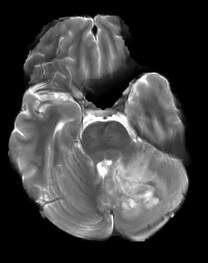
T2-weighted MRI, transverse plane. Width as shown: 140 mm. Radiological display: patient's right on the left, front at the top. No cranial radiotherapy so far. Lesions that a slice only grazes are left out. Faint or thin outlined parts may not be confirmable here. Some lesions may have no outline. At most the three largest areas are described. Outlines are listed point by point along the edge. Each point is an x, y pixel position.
{"edema 1": "42 × 28 mm near the tentorium on the left; outline (126, 156) (137, 159) (143, 158) (144, 162) (150, 167) (152, 178) (145, 182) (137, 176) (131, 177) (119, 191) (116, 210) (104, 208) (101, 200) (107, 192) (103, 186) (103, 180) (107, 176) (108, 167) (110, 164) (115, 164) (119, 159)", "edema 2": "24 × 13 mm; outline (133, 209) (143, 209) (148, 212) (158, 212) (144, 224) (140, 225) (137, 228) (132, 228) (124, 223) (122, 215) (127, 214)"}